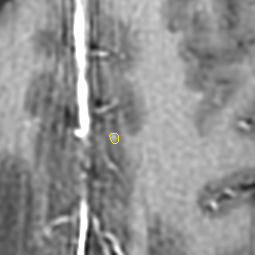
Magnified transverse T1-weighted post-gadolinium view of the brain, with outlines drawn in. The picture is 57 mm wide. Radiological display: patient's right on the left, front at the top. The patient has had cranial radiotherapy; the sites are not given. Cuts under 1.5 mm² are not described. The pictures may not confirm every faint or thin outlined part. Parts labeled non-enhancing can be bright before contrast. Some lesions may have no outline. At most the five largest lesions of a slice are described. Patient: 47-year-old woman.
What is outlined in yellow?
An enhancing lesion, 2 mm, lies in the paramedian frontal region.